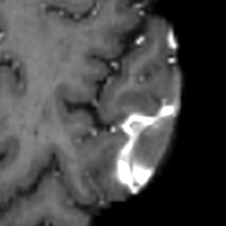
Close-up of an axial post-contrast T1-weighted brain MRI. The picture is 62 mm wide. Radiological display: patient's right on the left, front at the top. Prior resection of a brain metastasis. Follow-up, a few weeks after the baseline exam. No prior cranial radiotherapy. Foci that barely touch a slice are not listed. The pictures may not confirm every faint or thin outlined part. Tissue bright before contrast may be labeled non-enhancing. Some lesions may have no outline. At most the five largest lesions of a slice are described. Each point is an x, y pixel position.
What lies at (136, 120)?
There is enhancement along the surgical cavity over the left parietal region, measuring 25 mm from end to end in two parts.